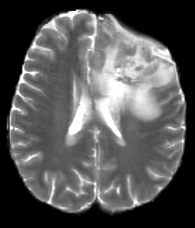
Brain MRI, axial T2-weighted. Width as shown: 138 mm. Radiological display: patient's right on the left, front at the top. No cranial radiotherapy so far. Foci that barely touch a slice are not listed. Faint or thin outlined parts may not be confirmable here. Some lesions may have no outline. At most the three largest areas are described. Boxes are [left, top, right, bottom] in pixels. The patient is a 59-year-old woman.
{"edema 1": "76 × 60 mm; box [90, 27, 176, 123]"}